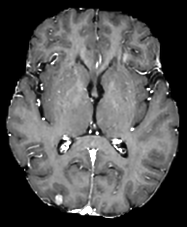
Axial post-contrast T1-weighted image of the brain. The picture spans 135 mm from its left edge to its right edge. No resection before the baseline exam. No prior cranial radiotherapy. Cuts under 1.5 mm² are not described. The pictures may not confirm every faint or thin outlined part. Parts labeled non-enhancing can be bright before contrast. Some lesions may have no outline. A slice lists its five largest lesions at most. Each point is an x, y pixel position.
An enhancing nodule, 9 × 7 mm, lies in the right parieto-occipital region. Location in the picture: (58, 198).